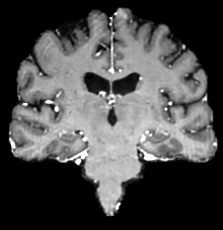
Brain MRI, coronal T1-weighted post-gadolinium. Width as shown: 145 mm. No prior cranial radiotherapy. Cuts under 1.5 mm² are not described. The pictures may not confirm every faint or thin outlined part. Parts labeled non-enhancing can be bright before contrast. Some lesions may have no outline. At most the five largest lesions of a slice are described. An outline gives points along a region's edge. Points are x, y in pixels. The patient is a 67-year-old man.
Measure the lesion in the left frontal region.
About 8 × 8 mm.
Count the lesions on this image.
One: 8 × 8 mm in the left frontal region.
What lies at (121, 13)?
An enhancing nodule in the left frontal region measures 8 × 8 mm.